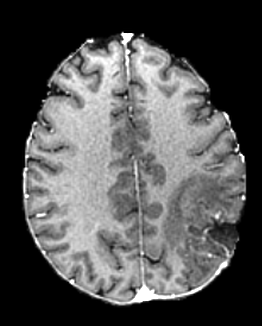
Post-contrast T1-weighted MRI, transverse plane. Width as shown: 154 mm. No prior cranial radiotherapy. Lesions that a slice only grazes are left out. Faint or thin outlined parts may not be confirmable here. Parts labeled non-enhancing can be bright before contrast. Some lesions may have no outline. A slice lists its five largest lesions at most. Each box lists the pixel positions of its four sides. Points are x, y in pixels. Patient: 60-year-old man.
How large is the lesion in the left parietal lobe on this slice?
About 7 × 4 mm.
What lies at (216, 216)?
Enhancement along the surgical cavity, 7 × 4 mm, lies in the left parietal lobe.